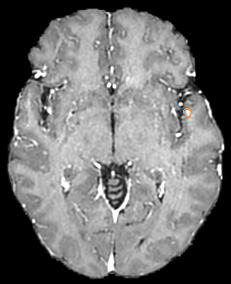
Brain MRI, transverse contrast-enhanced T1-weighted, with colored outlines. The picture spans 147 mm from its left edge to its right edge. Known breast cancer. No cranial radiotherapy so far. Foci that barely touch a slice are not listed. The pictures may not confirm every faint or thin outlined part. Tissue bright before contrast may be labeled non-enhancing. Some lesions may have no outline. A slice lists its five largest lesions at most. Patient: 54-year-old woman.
Orange: tumor.
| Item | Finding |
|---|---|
| Lesion 1 | enhancing metastasis in the left frontotemporal region, 5 × 4 mm |